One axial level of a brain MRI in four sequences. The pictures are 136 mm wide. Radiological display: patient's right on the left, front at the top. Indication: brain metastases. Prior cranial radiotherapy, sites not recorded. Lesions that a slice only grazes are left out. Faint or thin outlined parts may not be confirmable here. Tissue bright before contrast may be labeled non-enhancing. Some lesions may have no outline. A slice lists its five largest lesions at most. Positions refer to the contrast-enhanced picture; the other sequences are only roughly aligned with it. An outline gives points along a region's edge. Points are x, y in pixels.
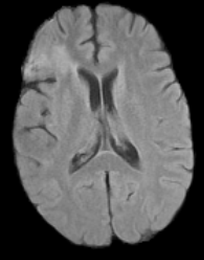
FLAIR image.
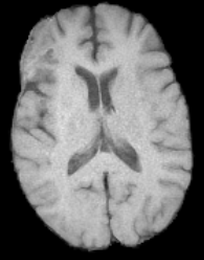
Unenhanced T1-weighted image.
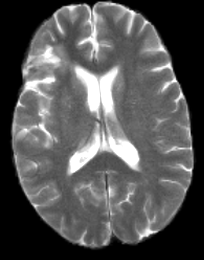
T2-weighted image.
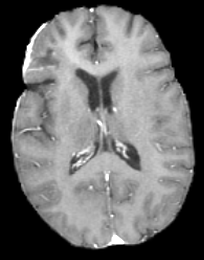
Contrast-enhanced T1-weighted image.
There is a surgical cavity in the right frontal lobe, 20 × 15 mm on this slice. T2/FLAIR-bright signal of 23 × 19 mm, edema or treatment change, borders it. Position: outline 46,45 51,45 53,47 54,53 59,60 58,64 48,65 46,67 31,67 32,63 34,63 39,57 40,51. In the right frontal lobe there is enhancing tissue at the cavity margin, 19 mm long and up to 4 mm thick. It is faint on this slice. The bright signal around the cavity reaches it. In the picture: outline 54,64 56,65 54,69 47,68 44,72 32,72 31,70 28,72 28,69 31,69 33,67 45,67 47,65.